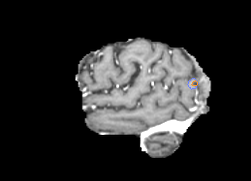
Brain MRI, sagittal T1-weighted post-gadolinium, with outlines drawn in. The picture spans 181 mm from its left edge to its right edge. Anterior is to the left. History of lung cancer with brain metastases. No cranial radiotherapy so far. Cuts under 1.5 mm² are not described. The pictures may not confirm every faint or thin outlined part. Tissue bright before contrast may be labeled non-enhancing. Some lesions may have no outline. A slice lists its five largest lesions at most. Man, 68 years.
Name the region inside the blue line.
A faint lesion in the right parieto-occipital region measures 8 × 7 mm.
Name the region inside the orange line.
The non-enhancing core, 4 mm.